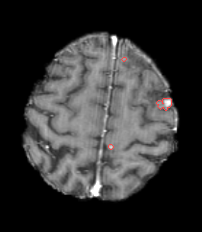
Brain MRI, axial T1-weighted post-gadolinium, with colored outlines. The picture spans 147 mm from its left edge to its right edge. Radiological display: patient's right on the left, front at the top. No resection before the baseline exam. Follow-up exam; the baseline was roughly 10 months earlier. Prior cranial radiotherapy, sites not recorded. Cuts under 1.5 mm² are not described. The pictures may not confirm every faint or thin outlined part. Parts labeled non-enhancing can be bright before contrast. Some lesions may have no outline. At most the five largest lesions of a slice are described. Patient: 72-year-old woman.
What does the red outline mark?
There is an enhancing lesion near the midline, measuring 3 mm. A faint lesion, 3 mm, lies in the left frontal lobe. There is a metastasis in the left frontal lobe, measuring 11 × 9 mm.